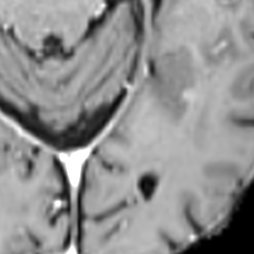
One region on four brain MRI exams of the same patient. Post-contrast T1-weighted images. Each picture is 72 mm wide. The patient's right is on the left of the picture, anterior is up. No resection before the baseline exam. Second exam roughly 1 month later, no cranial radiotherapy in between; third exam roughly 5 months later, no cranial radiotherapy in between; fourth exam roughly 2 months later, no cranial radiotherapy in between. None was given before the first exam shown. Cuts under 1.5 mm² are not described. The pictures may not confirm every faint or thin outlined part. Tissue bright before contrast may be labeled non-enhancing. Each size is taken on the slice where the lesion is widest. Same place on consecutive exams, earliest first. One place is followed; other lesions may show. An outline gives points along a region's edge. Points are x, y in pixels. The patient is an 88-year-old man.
First exam: 6 × 6 mm, 0.04 mL, faint, outline (184, 87) (197, 90) (199, 103) (179, 103) (177, 93).
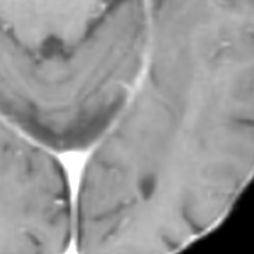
Second exam: no lesion outlined at this place.
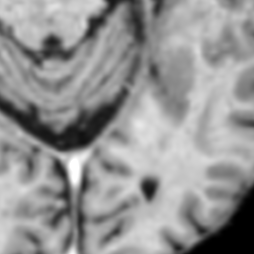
Third exam: no lesion outlined at this place.
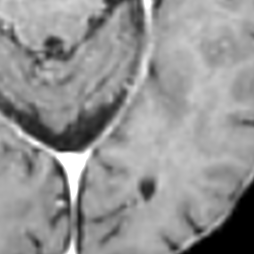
Fourth exam: no lesion outlined at this place.
Target: a lesion in the left temporal lobe. On the second exam, it is no longer outlined (previously 6 mm). On the third exam, it still has no outline. On the fourth exam, it still has no outline.